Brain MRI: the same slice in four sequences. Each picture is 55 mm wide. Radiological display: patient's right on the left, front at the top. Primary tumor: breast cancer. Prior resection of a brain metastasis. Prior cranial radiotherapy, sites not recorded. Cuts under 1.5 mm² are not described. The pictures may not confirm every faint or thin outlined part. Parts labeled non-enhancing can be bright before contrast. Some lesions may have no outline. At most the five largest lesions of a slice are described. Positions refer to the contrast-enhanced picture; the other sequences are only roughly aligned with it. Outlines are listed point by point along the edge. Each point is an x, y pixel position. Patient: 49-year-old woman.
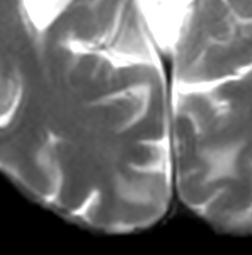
T2-weighted image.
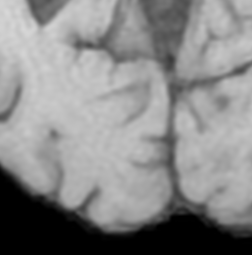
Unenhanced T1-weighted image.
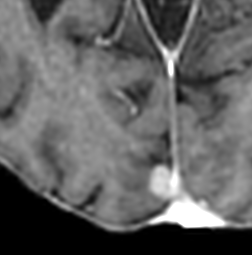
Contrast-enhanced T1-weighted image.
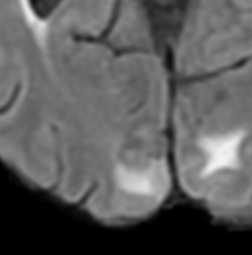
T2 FLAIR image.
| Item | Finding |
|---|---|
| Lesion 1 | metastasis in the paramedian occipital region, 8 × 7 mm, edema 12 × 10 mm; outline (156, 166) (168, 166) (180, 177) (176, 194) (167, 199) (157, 198) (146, 188) |